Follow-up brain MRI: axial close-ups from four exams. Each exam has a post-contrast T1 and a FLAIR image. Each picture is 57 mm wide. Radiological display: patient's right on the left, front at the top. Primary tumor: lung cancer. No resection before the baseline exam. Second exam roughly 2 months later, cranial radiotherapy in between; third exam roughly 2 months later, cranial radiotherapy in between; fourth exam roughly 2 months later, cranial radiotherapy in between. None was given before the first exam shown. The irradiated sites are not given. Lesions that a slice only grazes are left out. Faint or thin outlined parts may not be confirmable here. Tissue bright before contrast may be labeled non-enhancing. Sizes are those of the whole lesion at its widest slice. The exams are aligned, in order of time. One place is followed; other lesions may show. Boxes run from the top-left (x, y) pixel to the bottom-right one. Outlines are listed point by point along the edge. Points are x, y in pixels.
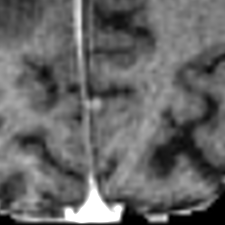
First exam: 4 mm, 0.03 mL, box (89, 98) to (101, 112).
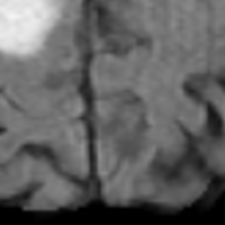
First exam, FLAIR: no edema outlined at this level.
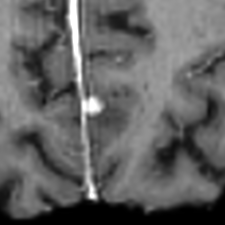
Second exam: 6 × 4 mm, 0.08 mL, outline 90,98 97,98 105,108 97,117 91,117 84,110 84,102.
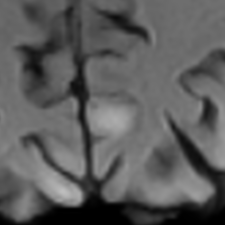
Second exam, FLAIR: edema 11 × 8 mm at this level, 0.39 mL in all.
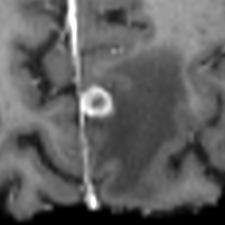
Third exam: 10 × 9 mm, 0.35 mL, outline 94,84 112,94 112,115 102,120 85,117 78,108 79,99.
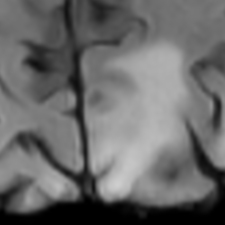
Third exam, FLAIR: edema 44 × 28 mm at this level, 16 mL in all.
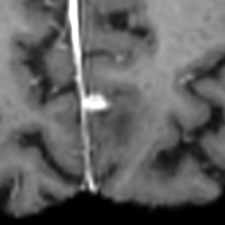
Fourth exam: 8 × 5 mm, 0.10 mL, outline 97,90 111,98 111,106 86,113 83,99.
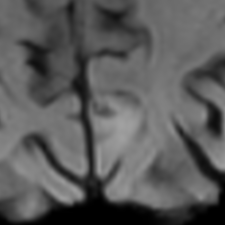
Fourth exam, FLAIR: edema 10 × 8 mm at this level, 0.34 mL in all.
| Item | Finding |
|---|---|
| Lesion | lesion in the left parietal lobe |
| Second exam | is larger: 6 mm, previously 4 mm |
| Third exam | has grown from 6 to 10 mm |
| Fourth exam | has shrunk from 10 to 8 mm (volume 0.35 to 0.10 mL) |